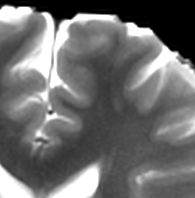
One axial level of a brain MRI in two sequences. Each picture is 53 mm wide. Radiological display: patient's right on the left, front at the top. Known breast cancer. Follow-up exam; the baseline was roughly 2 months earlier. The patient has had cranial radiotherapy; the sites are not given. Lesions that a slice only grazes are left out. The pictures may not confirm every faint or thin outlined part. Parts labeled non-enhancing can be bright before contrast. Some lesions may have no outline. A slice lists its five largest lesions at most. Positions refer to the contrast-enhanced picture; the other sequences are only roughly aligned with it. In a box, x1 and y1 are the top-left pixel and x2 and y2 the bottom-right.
T2-weighted image.
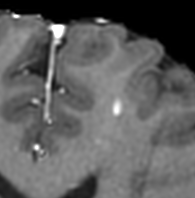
Post-contrast T1-weighted image.
- There is an enhancing lesion in the left frontal lobe, measuring 5 × 4 mm. Location in the picture: box x1=111 y1=98 x2=124 y2=116.